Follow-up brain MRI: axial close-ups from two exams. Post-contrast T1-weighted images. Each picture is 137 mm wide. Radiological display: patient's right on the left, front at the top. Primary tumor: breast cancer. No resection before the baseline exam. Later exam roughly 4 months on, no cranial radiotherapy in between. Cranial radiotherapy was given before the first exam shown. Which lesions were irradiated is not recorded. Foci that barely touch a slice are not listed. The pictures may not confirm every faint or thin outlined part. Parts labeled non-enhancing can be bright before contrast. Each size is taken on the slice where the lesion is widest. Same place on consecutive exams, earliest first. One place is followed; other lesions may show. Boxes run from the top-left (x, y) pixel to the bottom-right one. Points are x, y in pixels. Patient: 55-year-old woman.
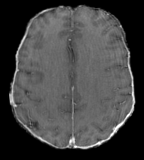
First exam: 119 mm across, 27 mL, (129, 114).
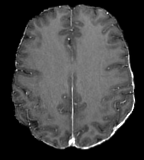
Second exam: 112 mm across, 15 mL, parts at (132, 76) and box (126, 47) to (128, 49).
{"lesion": "thin, surface-based enhancing metastasis over the left cerebral hemisphere", "second exam": "measures 112 mm against 119 mm before (volume 27 to 15 mL)"}